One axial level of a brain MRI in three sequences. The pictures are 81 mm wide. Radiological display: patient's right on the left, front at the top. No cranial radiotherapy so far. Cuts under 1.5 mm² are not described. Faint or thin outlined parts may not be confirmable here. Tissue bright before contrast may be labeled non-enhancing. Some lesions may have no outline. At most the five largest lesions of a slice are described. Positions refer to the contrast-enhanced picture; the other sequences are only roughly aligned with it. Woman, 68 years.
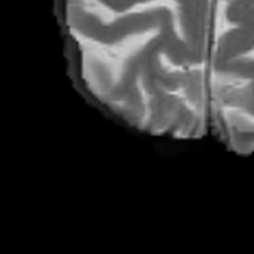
T2-weighted image.
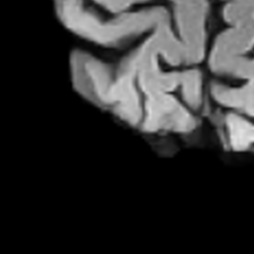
FLAIR image.
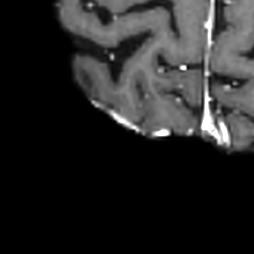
Contrast-enhanced T1-weighted image.
Over the right parietal region there is a thin, surface-based enhancing metastasis, 19 mm long and up to 3 mm thick.